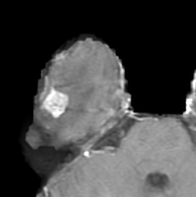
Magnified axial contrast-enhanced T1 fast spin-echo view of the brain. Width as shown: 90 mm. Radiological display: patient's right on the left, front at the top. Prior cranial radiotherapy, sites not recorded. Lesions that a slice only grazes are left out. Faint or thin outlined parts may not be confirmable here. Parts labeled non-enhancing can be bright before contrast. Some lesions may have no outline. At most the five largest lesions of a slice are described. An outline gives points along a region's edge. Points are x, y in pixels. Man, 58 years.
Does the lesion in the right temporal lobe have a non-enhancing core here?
No non-enhancing core is outlined in it.
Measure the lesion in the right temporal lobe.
About 16 × 15 mm.